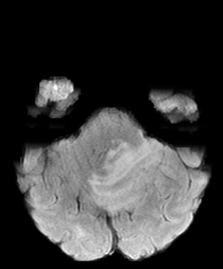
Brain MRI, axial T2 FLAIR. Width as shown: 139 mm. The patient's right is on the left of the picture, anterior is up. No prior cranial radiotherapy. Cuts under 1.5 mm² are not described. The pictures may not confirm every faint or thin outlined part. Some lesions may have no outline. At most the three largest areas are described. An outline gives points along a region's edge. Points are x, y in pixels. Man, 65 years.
Findings: Bright signal of 52 × 27 mm, in keeping with edema, lies around a 14 × 13 mm lesion in the left cerebellar hemisphere. Extent of the bright signal: outline 123,143 130,148 137,148 144,143 154,144 159,148 160,159 151,171 143,166 137,170 134,177 130,173 123,182 116,182 109,188 123,188 134,179 136,184 124,194 115,197 92,197 91,193 97,190 92,188 89,180 93,174 107,175 104,167 106,154. Edema of 25 × 8 mm is seen at this level, with no outlined lesion in it. Extent of the bright signal: outline 133,192 135,193 134,196 135,199 123,207 108,208 105,206 97,205 97,202 100,199 104,200 116,199.
Impression: Perilesional edema.